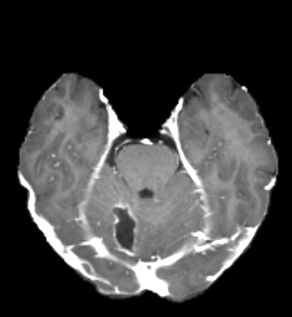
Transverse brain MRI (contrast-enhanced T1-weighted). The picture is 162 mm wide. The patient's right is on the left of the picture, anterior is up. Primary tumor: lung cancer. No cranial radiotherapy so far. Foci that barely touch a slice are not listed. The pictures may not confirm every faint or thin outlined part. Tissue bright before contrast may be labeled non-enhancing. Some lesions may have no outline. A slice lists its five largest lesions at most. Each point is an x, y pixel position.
{"cavity": "in the right cerebellar hemisphere, 32 × 17 mm; (124, 232)"}